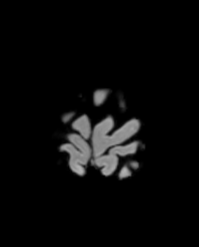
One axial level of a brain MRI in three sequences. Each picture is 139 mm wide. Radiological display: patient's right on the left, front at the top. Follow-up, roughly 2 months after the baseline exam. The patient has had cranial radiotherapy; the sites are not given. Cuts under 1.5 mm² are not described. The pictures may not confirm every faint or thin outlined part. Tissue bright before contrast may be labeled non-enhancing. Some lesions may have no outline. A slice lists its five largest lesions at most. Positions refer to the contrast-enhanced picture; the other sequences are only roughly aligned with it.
T2 FLAIR image.
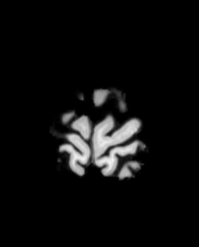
Pre-contrast T1-weighted image.
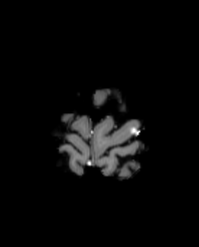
Contrast-enhanced T1-weighted image.
{"lesion 1": "enhancing lesion in the left frontoparietal region, 6 × 5 mm"}